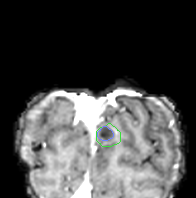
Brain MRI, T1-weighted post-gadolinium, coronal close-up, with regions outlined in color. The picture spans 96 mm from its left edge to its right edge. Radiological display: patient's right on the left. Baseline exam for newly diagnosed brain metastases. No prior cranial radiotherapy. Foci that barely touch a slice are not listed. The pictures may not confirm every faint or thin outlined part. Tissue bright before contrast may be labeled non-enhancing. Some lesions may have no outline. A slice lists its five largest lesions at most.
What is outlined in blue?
The non-enhancing core, 8 × 7 mm.
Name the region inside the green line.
A poorly enhancing lesion, 12 × 12 mm, lies in the left parieto-occipital region.